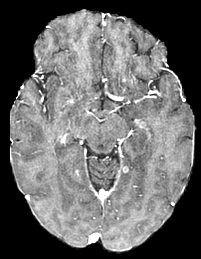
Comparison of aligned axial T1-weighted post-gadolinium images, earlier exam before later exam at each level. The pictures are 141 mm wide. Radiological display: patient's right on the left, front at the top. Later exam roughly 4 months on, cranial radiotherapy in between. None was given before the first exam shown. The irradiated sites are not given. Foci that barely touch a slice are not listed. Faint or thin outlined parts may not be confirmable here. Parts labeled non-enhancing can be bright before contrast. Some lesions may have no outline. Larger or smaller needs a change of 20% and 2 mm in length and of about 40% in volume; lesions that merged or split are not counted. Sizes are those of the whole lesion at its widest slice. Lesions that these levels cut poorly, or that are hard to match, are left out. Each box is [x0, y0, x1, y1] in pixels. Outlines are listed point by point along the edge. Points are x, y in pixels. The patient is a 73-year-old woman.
Level 1, earlier: lesion near the tentorium on the left, 6 mm, outline 124,165 130,167 128,175 121,172.
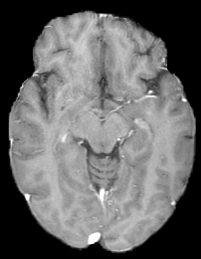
Level 1, later: the lesion near the tentorium on the left has no outline now; it measured 6 mm.
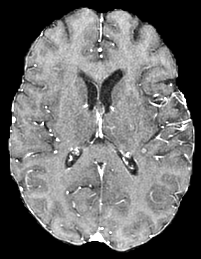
Level 2, earlier: lesion in the left cerebral hemisphere, 5 mm, box [141, 147, 147, 153].
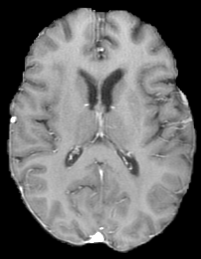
Level 2, later: the lesion in the left cerebral hemisphere is not outlined any more (5 mm before).
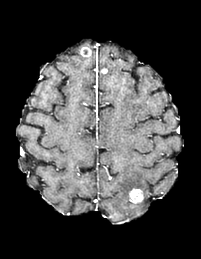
Level 3, earlier: lesion in the right frontal lobe, 10 mm, outline 82,46 88,46 92,49 92,56 90,58 84,58 80,55 80,49; lesion in the left frontal lobe, 7 mm, outline 103,67 108,69 106,76 99,72.
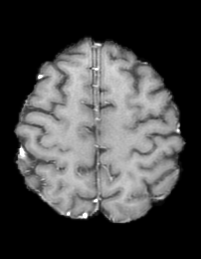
Level 3, later: the lesion in the right frontal lobe is no longer outlined (previously 10 mm); the lesion in the left frontal lobe is not outlined any more (7 mm before).
Findings: Among the lesions described: four no longer outlined.